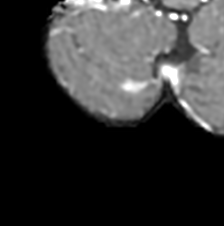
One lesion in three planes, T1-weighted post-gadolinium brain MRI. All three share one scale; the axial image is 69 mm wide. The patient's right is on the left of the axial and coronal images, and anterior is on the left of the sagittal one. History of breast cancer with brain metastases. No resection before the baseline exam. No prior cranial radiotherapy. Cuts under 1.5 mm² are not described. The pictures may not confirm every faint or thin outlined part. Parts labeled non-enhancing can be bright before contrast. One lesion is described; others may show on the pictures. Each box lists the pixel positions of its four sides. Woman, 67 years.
Axial: 9 × 5 mm, box left=118, top=79, right=148, bottom=93.
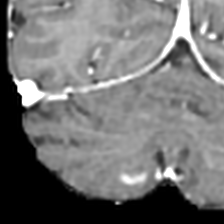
Coronal: 9 × 5 mm, box left=118, top=172, right=148, bottom=186.
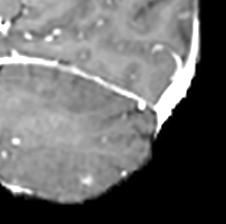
Sagittal: 5 mm, box left=79, top=175, right=93, bottom=186.
Findings: There is a metastasis in the right cerebellar hemisphere. It measures 9 × 5 mm in the axial plane and 4 mm in total height, with a volume of 0.07 mL.